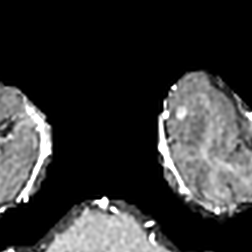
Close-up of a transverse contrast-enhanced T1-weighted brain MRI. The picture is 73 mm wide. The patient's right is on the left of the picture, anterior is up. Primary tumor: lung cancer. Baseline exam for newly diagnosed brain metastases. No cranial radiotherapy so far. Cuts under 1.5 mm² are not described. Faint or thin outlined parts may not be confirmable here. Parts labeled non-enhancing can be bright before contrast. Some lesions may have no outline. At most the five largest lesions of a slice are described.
- An enhancing nodule, 5 mm, lies in the left temporal lobe.